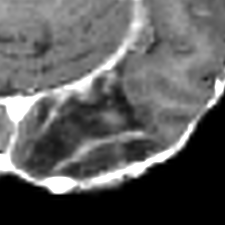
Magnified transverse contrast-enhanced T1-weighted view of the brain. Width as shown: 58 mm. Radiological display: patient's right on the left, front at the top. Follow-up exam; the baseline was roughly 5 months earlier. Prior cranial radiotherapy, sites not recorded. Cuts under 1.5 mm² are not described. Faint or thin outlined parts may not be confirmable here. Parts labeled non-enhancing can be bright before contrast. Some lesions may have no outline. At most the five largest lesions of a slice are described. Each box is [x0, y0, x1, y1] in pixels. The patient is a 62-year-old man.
A resection cavity of 32 × 24 mm lies near the tentorium on the left. Position: box [29, 91, 146, 181].